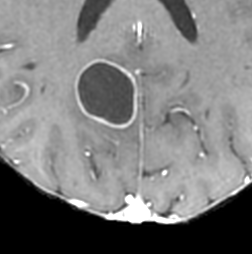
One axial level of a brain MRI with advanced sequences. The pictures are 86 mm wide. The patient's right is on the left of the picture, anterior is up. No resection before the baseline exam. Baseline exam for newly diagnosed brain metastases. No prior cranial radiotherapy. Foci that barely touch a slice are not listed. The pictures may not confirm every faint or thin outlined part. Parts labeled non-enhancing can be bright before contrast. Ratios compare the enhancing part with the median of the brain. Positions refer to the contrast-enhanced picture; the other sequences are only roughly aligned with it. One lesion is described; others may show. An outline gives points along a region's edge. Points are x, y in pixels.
T1-weighted post-gadolinium image.
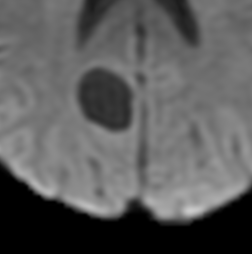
Diffusion-weighted image.
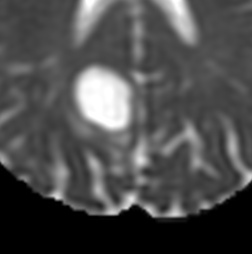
ADC map.
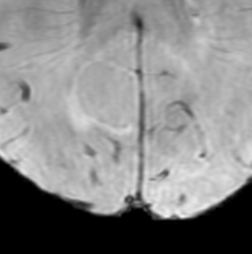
Susceptibility-weighted image.
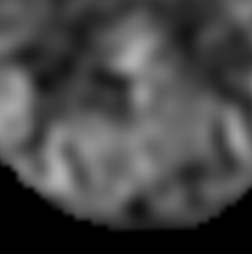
ASL perfusion image.
- A ring-enhancing lesion in the right parietal lobe measures 27 × 22 mm. It is ring-enhancing. In the picture: outline 91,56 108,56 133,72 143,93 128,130 95,124 76,106 74,74.
- There is no marked susceptibility signal loss in it.